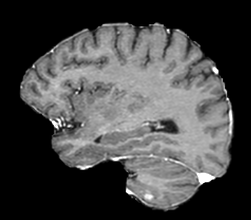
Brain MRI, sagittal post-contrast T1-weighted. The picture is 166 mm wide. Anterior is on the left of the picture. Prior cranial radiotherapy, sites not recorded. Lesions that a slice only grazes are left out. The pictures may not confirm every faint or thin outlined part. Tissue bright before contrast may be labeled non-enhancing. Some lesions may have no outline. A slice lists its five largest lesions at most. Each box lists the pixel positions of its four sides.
An enhancing metastasis in the left cerebellar hemisphere measures 7 × 6 mm. In the picture: box left=144, top=191, right=154, bottom=201.